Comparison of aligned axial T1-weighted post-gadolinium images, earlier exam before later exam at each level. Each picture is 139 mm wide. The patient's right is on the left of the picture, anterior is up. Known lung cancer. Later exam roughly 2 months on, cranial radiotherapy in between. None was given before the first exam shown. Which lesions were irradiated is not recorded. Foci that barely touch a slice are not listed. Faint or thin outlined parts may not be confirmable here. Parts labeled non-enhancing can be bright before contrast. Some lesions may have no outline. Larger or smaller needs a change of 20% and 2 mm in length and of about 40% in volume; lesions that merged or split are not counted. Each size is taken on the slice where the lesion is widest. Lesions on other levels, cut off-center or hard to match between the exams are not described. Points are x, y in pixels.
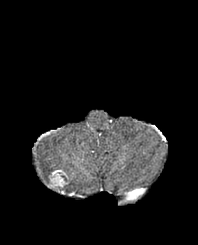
Level 1, earlier: lesion in the right cerebellar hemisphere, 17 mm, (58, 179).
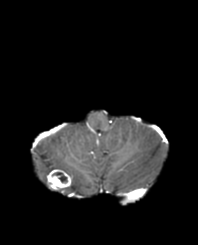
Level 1, later: the lesion in the right cerebellar hemisphere measures 18 mm against 17 mm before (volume 1.6 to 1.9 mL), (58, 178).
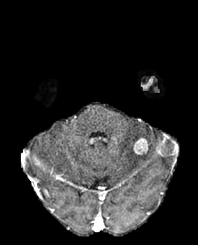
Level 2, earlier: lesion in the left posterior fossa, 13 mm, (141, 146).
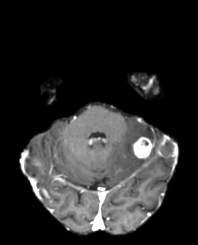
Level 2, later: the lesion in the left posterior fossa increased from 13 to 17 mm (volume 0.92 to 1.6 mL), (142, 147).
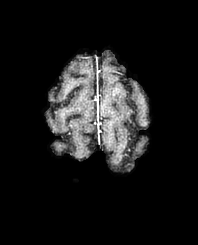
Level 3, earlier: lesion in the left frontal lobe, 7 mm, (116, 90).
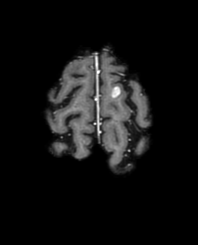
Level 3, later: the lesion in the left frontal lobe increased from 7 to 10 mm (volume 0.05 to 0.24 mL), (116, 91).
Findings: Outlined metastases on the whole exam: three earlier, three now. Their volume is 3.8 mL, previously 2.5 mL. Among the lesions described: two larger.